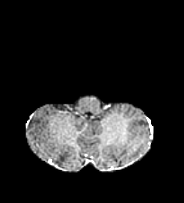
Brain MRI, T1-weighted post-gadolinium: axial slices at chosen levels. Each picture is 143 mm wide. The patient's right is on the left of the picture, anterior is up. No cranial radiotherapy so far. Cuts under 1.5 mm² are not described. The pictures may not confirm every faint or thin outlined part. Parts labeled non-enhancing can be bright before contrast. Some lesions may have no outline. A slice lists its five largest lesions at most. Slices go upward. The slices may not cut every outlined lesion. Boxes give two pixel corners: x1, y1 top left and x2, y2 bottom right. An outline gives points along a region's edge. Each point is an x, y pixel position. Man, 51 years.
Slice 1: No metastasis recorded here.
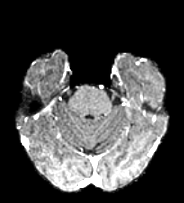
Slice 2: No metastasis is outlined at this level.
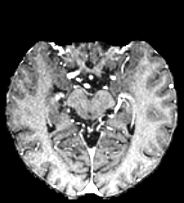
Slice 3: No metastasis recorded here.
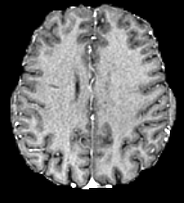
Slice 4: No metastasis is outlined at this level.
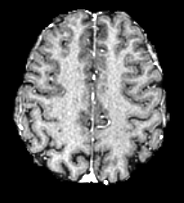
Slice 5: Enhancing metastasis in the right frontal lobe, 5 mm.
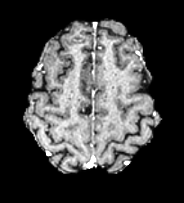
Slice 6: No metastasis recorded here.
Findings: A single metastasis is outlined in the right frontal lobe: 5 mm, 0.02 mL.